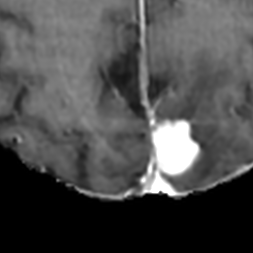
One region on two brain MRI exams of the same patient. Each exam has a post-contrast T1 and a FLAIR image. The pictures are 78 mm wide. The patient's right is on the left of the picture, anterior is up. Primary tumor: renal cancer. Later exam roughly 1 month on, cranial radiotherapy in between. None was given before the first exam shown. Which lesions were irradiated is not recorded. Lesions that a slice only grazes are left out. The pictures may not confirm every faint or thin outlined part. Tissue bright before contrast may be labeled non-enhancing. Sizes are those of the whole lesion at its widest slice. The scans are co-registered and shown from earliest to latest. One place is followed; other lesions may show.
First exam: 19 × 17 mm, 2.6 mL.
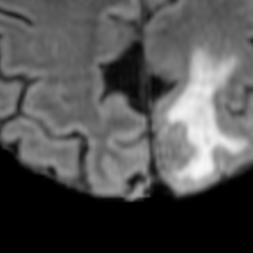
First exam, FLAIR: edema 46 × 31 mm at this level, 19 mL in all.
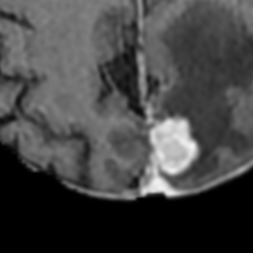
Second exam: 19 × 16 mm, 2.2 mL.
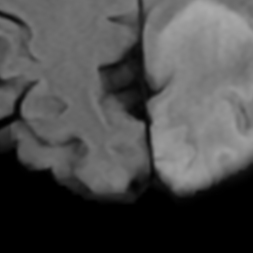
Second exam, FLAIR: edema 59 × 36 mm at this level, 77 mL in all.
A lesion in the left parietal lobe is followed. On the second exam, it shows no clear change in size (19 mm, previously 19 mm). Over the same time the edema increased from 19 to 77 mL.